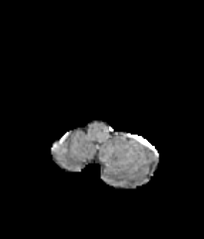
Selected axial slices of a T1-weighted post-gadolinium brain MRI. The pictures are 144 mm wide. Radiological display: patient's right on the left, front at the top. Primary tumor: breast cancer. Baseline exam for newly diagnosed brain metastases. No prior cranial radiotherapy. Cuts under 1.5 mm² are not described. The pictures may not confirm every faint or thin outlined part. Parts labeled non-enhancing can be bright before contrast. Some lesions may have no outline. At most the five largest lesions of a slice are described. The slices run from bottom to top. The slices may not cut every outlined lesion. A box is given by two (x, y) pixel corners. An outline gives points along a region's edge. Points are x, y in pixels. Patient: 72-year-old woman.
Slice 1: Faint lesion in the right cerebellar hemisphere, 3 mm, box (62, 149)-(66, 153).
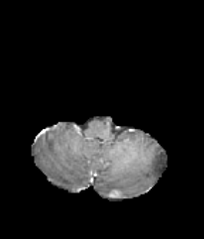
Slice 2: Enhancing nodule in the left cerebellar hemisphere, 10 × 7 mm.
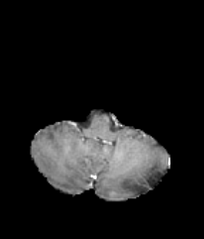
Slice 3: Lesion in the cerebellum near the midline, 5 × 4 mm, box (103, 146)-(108, 153).
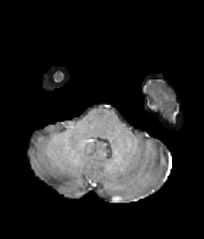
Slice 4: Enhancing lesion in the left cerebellar hemisphere, 9 × 6 mm.
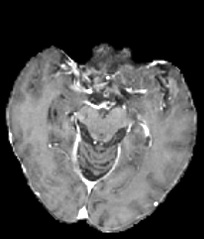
Slice 5: No metastasis is outlined at this level.
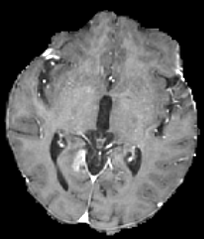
Slice 6: Metastasis in the right cerebral hemisphere, 18 × 11 mm.
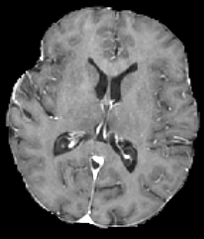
Slice 7: No metastasis recorded here.
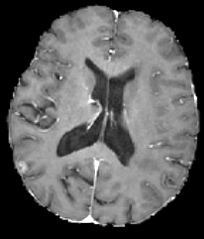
Slice 8: Enhancing nodule in the right temporoparietal region, 10 × 8 mm.
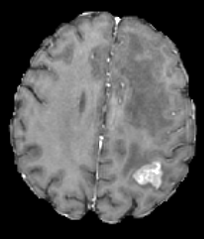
Slice 9: Enhancing metastasis in the left parietal lobe, 24 × 20 mm; faint lesion in the left frontal lobe, 12 × 8 mm, box (135, 50)-(152, 62).
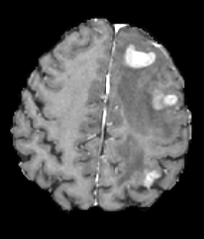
Slice 10: Lesion in the left frontoparietal region, 7 × 6 mm, box (102, 155)-(108, 164); enhancing lesion in the left frontal lobe, 24 × 18 mm; enhancing metastasis in the left parietal lobe, 14 × 12 mm; enhancing metastasis in the left frontal lobe, 19 × 16 mm.
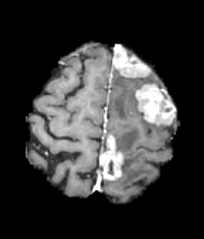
Slice 11: Enhancing metastasis in the left frontoparietal region, 33 × 17 mm; enhancing lesion in the left frontal lobe, 30 × 18 mm; metastasis in the left frontal lobe, 35 × 25 mm.
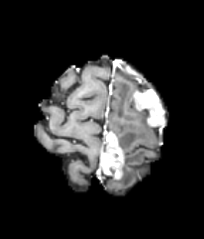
Slice 12: Enhancing lesion in the left frontoparietal region, 36 × 18 mm; metastasis in the left frontal lobe, 8 × 4 mm; enhancing metastasis in the left frontal lobe, 31 × 20 mm.
Findings: Ten metastases are outlined on this exam, with a total volume of 33 mL. The largest by volume, 35 × 25 mm, is in the left frontal lobe. Supratentorial: six; infratentorial: four.
Impression: Multiple brain metastases.